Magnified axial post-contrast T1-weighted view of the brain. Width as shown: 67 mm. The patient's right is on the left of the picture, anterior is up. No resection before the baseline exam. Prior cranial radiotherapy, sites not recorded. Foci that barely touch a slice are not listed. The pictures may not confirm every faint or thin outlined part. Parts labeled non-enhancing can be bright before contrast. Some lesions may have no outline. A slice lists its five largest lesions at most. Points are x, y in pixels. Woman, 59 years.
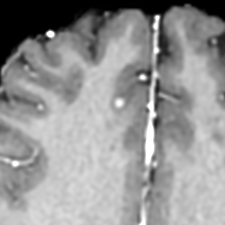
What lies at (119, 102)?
In the right frontal lobe there is a metastasis, 4 mm.
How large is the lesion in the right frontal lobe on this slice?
About 4 mm.